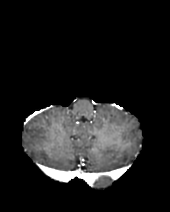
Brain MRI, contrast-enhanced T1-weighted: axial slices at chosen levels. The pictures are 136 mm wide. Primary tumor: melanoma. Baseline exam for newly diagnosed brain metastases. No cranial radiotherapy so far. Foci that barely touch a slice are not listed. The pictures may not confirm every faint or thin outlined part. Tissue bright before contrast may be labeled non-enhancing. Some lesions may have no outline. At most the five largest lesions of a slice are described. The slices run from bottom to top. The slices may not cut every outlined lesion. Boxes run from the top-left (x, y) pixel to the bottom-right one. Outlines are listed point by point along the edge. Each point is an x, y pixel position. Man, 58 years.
Slice 1: No metastasis is outlined at this level.
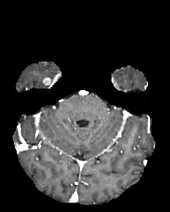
Slice 2: Enhancing nodule in the right temporal lobe, 8 × 7 mm.
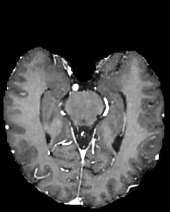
Slice 3: No metastasis recorded here.
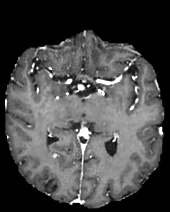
Slice 4: Enhancing metastasis in the right parietal lobe, 6 × 4 mm.
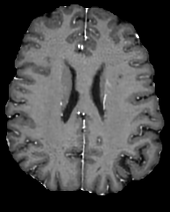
Slice 5: No metastasis recorded here.
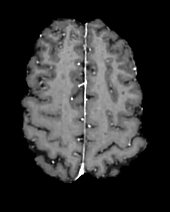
Slice 6: No metastasis recorded here.
Findings: Number of metastases: two; total tumor volume 0.21 mL. The largest by volume lies in the right temporal lobe and measures 8 × 7 mm.
Impression: Multiple brain metastases.